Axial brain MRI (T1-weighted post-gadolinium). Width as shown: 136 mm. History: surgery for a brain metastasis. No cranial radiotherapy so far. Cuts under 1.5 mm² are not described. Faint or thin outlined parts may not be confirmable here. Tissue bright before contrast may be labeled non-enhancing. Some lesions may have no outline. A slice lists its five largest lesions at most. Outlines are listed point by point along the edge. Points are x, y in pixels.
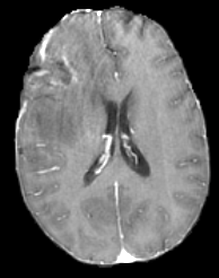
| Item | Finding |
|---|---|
| Cavity | in the right frontal lobe, 28 × 20 mm; outline 41,50 54,57 68,60 69,71 72,73 70,84 56,87 33,77 31,72 33,59 |
| Lesion 1 | enhancing tissue at the cavity margin in the right cerebral hemisphere, 21 × 8 mm in two parts, faint; parts at outline 61,55 67,54 69,62 67,61 and outline 69,64 79,72 79,84 71,83 72,74 69,72 |